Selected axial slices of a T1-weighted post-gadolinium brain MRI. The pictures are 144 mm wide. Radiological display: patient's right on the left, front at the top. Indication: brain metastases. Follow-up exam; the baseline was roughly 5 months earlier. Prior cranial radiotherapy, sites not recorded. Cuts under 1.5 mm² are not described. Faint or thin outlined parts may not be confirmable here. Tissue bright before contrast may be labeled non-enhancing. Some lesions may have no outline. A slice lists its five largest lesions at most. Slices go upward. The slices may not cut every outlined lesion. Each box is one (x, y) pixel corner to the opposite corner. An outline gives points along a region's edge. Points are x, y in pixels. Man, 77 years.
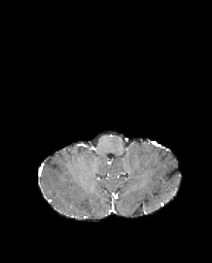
Slice 1: No lesion marked on this slice.
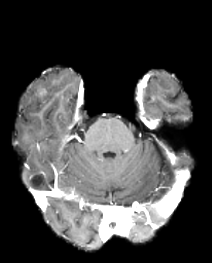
Slice 2: Enhancing tissue at the cavity margin in the right temporal lobe, 11 × 6 mm in two parts; surgical cavity in the right temporal lobe, 10 × 9 mm.
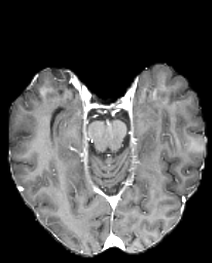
Slice 3: No metastasis is outlined at this level.
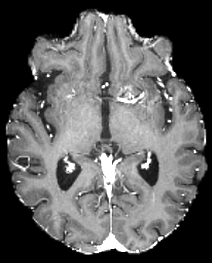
Slice 4: No metastasis recorded here.
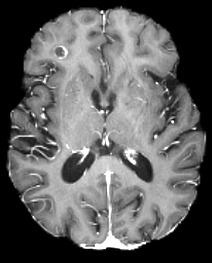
Slice 5: Centrally non-enhancing metastasis in the right frontal lobe, 11 × 10 mm.
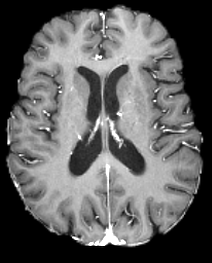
Slice 6: No metastasis is outlined at this level.
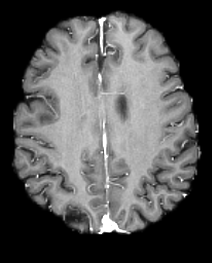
Slice 7: No lesion marked on this slice.
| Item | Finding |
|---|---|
| Metastasis | single, 11 × 10 mm in the right frontal lobe, 0.42 mL |
| Cavity | in the right temporal lobe, 10 × 9 mm, with 0.14 mL of enhancing tissue at its margin |